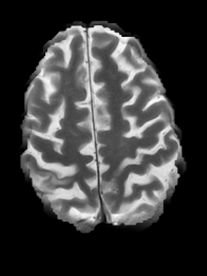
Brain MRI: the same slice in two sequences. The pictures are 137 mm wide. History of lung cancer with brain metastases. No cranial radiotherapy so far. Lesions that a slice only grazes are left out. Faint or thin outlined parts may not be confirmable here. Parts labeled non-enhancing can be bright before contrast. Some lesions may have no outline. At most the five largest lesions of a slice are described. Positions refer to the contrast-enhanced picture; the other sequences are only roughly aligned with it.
T2-weighted image.
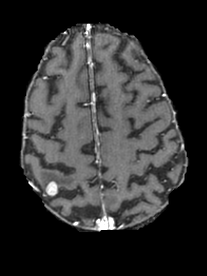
Post-contrast T1-weighted image.
{"lesion 1": "enhancing lesion in the right parietal lobe, 12 × 9 mm, edema 27 × 18 mm"}